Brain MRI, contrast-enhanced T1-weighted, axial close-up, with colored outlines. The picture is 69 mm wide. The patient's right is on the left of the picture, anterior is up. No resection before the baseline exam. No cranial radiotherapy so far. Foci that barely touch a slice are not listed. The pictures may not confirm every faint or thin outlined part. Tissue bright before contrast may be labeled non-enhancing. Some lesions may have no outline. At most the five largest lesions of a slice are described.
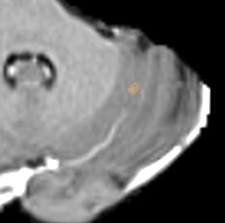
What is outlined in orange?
A faint lesion in the left cerebellar hemisphere measures 3 mm.